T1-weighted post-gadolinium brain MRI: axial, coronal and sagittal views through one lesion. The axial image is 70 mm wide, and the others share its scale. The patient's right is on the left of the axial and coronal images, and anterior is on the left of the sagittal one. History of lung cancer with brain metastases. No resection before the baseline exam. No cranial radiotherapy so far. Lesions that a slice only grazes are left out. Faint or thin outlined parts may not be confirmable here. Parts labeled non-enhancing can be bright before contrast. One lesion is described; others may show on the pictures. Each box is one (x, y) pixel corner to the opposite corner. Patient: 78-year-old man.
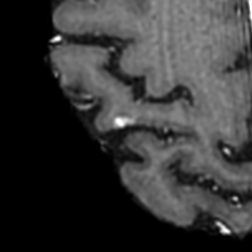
Axial: 7 × 4 mm, box (113, 116) to (136, 129).
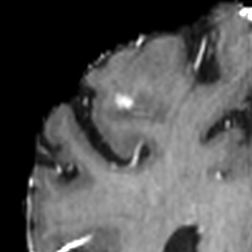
Coronal: 7 × 7 mm, box (113, 90) to (135, 111).
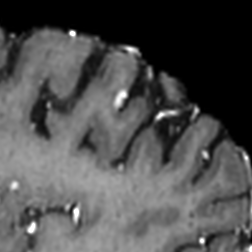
Sagittal: 6 × 4 mm, box (112, 90) to (129, 108).
There is an enhancing lesion in the right parietal lobe. Overall size: 7 × 4 mm axially, 6 mm craniocaudally; volume 0.07 mL.